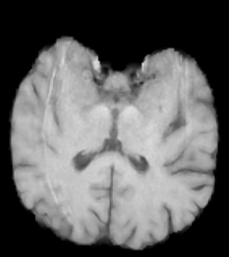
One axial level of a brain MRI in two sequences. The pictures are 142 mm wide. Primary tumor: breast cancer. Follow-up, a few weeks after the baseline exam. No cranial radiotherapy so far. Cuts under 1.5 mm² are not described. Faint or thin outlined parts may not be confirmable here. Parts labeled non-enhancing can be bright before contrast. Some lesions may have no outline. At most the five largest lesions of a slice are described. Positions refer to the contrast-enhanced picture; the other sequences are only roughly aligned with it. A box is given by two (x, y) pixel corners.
Unenhanced T1-weighted image.
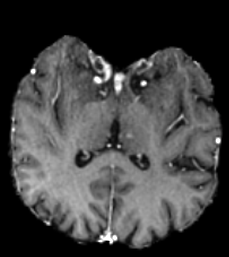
Post-contrast T1-weighted image.
{"lesions on this slice": 2, "lesion 1": "plaque-like enhancing deposit over the paramedian frontal region, 14 mm long and up to 6 mm thick; box (113, 73)-(124, 95)", "lesion 2": "poorly enhancing lesion in the left deep gray matter, 6 × 5 mm; box (125, 132)-(133, 139)"}